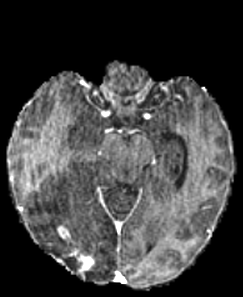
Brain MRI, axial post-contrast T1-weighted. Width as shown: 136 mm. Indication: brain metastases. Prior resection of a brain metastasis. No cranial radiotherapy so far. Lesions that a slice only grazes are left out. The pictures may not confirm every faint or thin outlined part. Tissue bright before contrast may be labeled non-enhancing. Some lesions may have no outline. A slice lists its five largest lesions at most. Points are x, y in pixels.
Findings: There is a surgical cavity in the right parieto-occipital region, 32 × 17 mm on this slice. Position: (81, 264). Enhancement along the surgical cavity in the right temporo-occipital region measures 10 × 6 mm. Location in the picture: (64, 233).
Impression: Enhancing tissue at the cavity margin in the right temporo-occipital region.